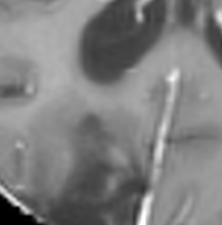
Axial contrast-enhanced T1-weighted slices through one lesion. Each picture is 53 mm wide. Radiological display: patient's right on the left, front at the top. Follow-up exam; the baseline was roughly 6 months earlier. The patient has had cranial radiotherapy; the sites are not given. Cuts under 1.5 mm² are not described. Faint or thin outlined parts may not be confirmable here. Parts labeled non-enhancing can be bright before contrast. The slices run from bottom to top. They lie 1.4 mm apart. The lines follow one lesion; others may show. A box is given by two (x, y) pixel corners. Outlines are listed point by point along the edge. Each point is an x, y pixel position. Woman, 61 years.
Slice 1: the lesion has no outline here.
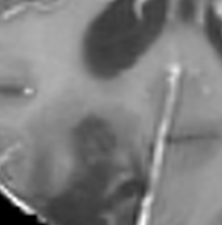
Slice 2: 2 mm, faint, box (63, 160)-(69, 167).
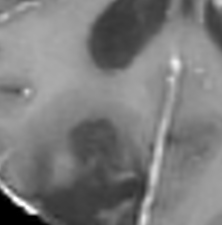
Slice 3: 3 mm, faint, box (57, 157)-(69, 167).
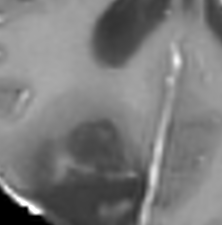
Slice 4: 8 × 3 mm, faint, box (57, 159)-(91, 171).
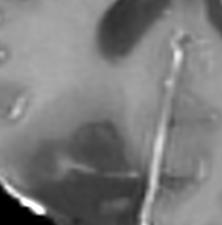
Slice 5: 9 × 3 mm, faint, box (57, 159)-(93, 171).
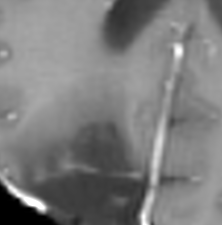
Slice 6: 8 × 2 mm, faint, outline (64, 160) (68, 160) (72, 165) (84, 165) (89, 168) (92, 168) (93, 171) (85, 171) (80, 168) (64, 168) (63, 167) (63, 161).
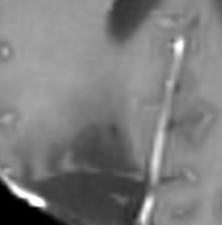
Slice 7: 3 mm, faint, box (63, 158)-(73, 170).
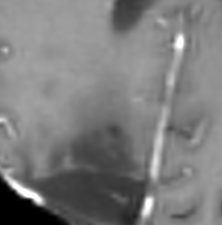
Slice 8: 3 mm, faint, box (63, 158)-(73, 168).
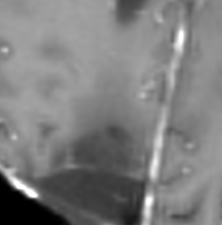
Slice 9: the lesion has no outline here.
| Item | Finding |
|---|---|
| Lesion | enhancing tissue at the cavity margin in the right parieto-occipital region |
| Size | 9 mm in the axial plane and 10 mm in height, 0.09 mL |